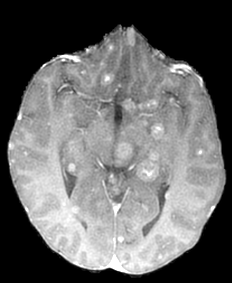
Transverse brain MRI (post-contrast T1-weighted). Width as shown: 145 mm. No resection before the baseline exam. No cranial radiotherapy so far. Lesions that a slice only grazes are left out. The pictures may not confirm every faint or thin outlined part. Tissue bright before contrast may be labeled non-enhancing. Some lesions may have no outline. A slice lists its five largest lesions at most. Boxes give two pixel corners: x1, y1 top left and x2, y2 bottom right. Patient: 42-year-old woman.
An enhancing lesion, 12 × 11 mm, lies on the left. Location in the picture: box x1=115 y1=142 x2=133 y2=159. There is a metastasis in the left cerebral hemisphere, measuring 12 × 8 mm in two parts. In the picture: parts at box x1=123 y1=100 x2=136 y2=112 and box x1=139 y1=104 x2=142 y2=108. In the paramedian frontal region there is an enhancing nodule, 10 × 6 mm. Location in the picture: box x1=127 y1=30 x2=135 y2=46. A metastasis, 18 × 12 mm in two parts, lies in the left cerebral hemisphere. In the picture: parts at box x1=137 y1=164 x2=159 y2=180 and box x1=150 y1=153 x2=156 y2=160. An enhancing metastasis in the left cerebral hemisphere measures 10 × 8 mm. Location in the picture: box x1=151 y1=124 x2=164 y2=139.